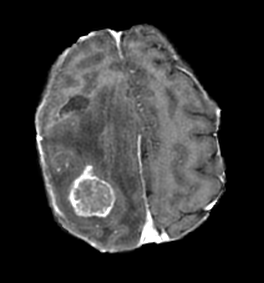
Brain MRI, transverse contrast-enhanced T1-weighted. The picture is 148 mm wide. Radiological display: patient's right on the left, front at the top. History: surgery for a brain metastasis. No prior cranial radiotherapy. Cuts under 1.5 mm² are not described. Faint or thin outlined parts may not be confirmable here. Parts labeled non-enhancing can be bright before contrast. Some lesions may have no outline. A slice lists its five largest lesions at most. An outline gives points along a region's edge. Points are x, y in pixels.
{"cavity": "in the right frontal lobe, 20 × 10 mm; outline (76, 93) (89, 97) (89, 105) (76, 114) (64, 115) (60, 117) (58, 114) (59, 108) (67, 102) (71, 95)", "lesion 1": "enhancing tissue at the cavity margin in the right frontal lobe, 21 × 12 mm in two parts, faint; parts at outline (53, 108) (57, 108) (59, 110) (59, 114) (61, 117) (62, 115) (66, 115) (69, 113) (73, 113) (74, 116) (72, 118) (69, 118) (66, 121) (62, 121) (60, 122) (50, 130) (45, 130) (46, 125) (50, 123) (50, 122) (48, 120) (49, 117) (52, 117) (55, 121) (57, 121) (58, 120) (58, 118) (55, 117) (57, 111) (57, 110) (53, 114) (50, 113) and outline (68, 99) (67, 104) (60, 107)", "lesion 2": "metastasis in the right frontoparietal region, 34 × 28 mm; outline (85, 163) (93, 163) (95, 172) (116, 188) (115, 208) (105, 220) (76, 217) (68, 202) (68, 187)"}